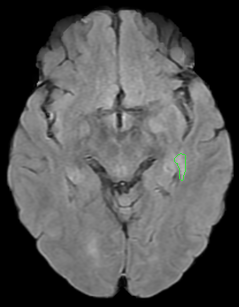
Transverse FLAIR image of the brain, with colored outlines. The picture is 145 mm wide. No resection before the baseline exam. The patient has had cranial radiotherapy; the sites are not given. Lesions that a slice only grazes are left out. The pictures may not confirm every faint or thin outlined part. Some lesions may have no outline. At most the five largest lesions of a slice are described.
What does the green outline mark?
Edema, covering 0.6 cm² of this slice.